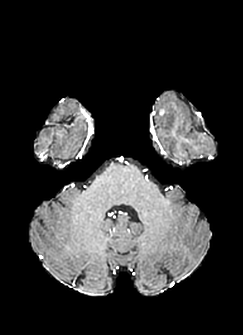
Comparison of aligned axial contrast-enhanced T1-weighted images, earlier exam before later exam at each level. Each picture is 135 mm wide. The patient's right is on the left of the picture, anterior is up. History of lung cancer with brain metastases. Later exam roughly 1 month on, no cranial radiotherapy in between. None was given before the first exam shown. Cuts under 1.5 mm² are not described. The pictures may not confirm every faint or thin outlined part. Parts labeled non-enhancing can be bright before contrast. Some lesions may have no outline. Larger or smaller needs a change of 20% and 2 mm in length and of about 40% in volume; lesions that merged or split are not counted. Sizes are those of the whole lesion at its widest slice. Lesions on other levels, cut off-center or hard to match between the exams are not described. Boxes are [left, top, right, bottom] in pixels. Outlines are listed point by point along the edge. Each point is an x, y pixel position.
Level 1, earlier: lesion in the left temporal lobe, 5 mm, box [159, 108, 165, 116].
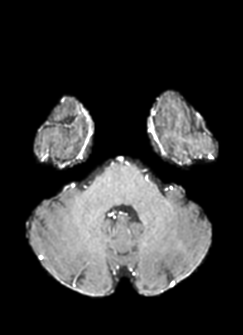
Level 1, later: the lesion in the left temporal lobe is no longer outlined (previously 5 mm).
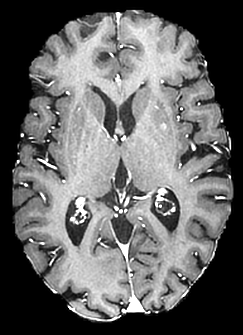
Level 2, earlier: lesion in the left deep gray matter, 5 mm, outline 163,121 167,124 166,132 159,130.
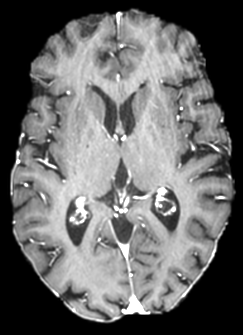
Level 2, later: the lesion in the left deep gray matter has no outline now; it measured 5 mm.
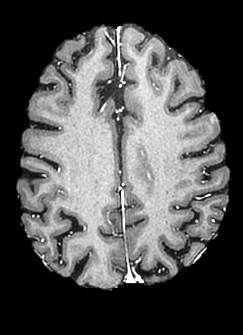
Level 3, earlier: lesion in the left frontal lobe, 4 mm, box [211, 116, 215, 124].
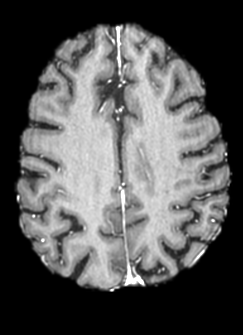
Level 3, later: the lesion in the left frontal lobe is not outlined any more (4 mm before).
- Among the lesions described: three no longer outlined.